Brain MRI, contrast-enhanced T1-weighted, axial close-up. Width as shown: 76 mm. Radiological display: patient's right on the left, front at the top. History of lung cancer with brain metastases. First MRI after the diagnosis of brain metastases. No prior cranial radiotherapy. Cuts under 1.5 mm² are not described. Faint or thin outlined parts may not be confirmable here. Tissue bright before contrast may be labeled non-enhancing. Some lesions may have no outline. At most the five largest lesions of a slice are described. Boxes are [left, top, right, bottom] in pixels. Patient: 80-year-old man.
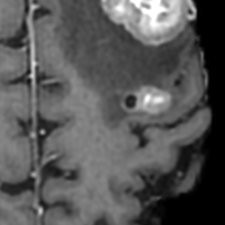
Findings: In the left frontal lobe there is an enhancing mass, 33 × 18 mm in the part shown. Position: box [99, 0, 197, 47]. A metastasis in the left frontoparietal region measures 18 × 12 mm. A small part of it does not enhance. Location in the picture: box [120, 85, 172, 118].
Impression: Multiple brain metastases.